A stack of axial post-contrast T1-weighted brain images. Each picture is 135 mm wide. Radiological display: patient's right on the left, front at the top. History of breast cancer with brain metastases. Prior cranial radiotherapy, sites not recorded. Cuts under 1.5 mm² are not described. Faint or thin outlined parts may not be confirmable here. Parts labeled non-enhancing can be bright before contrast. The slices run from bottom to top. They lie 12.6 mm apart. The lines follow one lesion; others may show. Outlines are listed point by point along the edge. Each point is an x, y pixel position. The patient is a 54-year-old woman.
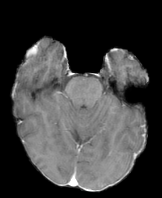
Slice 1: the lesion has no outline here.
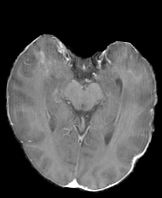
Slice 2: 32 mm from end to end in two parts, faint, parts at outline 7,83 9,83 9,111 7,112 7,109 6,108 6,104 7,103 7,95 6,94 and (8, 115).
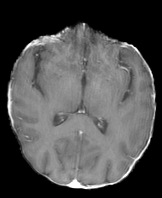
Slice 3: 78 mm from end to end in four parts, largest parts at outline 9,81 11,81 11,102 12,103 11,112 12,117 14,119 15,131 12,122 10,117 8,116 8,82 and (15, 62) and outline 33,40 35,40 29,45 29,43 30,43 31,41.
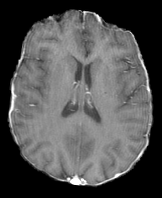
Slice 4: 96 mm long and up to 4 mm thick, outline 30,30 29,37 24,44 24,56 14,80 14,110 11,114 11,120 14,134 19,142 16,144 14,142 12,130 9,127 8,113 12,103 12,92 10,90 12,86 10,84 12,77 14,76 16,65 18,64 18,61 21,57 21,49 23,47 22,44 24,42 24,37 27,35.
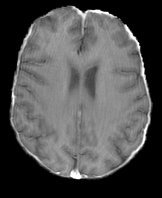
Slice 5: 127 mm long and up to 5 mm thick, (16, 75).
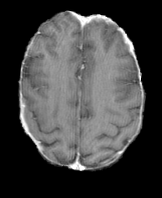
Slice 6: 104 mm long and up to 5 mm thick, outline 34,37 36,39 29,57 23,65 23,103 25,105 24,120 27,123 29,132 34,138 40,141 39,143 41,144 40,146 42,148 42,152 46,157 51,161 47,160 39,152 33,141 24,132 23,126 20,121 20,109 18,107 20,69 29,41 31,40 31,38 33,40.
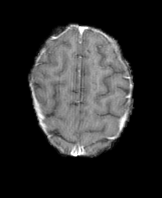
Slice 7: 88 mm from end to end in two parts, parts at outline 31,83 34,86 35,97 37,98 41,107 42,114 45,117 45,124 48,125 47,127 48,133 53,138 53,140 65,150 64,152 59,149 57,149 48,140 48,137 39,124 37,113 34,108 34,101 30,86 and outline 45,48 44,55 41,58 41,60 37,63 37,65 35,64 35,61 39,56 39,54 41,50.
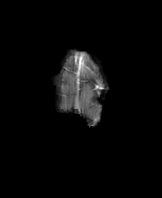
Slice 8: the lesion has no outline here.
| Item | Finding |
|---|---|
| Lesion | plaque-like enhancing deposit over the right cerebral hemisphere |
| Size | 127 mm in the axial plane and 76 mm in height, 16 mL |